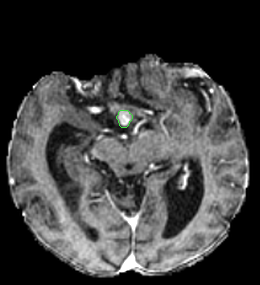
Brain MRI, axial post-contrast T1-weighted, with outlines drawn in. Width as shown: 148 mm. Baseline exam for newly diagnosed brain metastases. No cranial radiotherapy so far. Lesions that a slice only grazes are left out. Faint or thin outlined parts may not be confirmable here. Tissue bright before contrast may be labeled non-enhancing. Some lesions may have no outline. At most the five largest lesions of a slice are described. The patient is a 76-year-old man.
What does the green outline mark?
There is an enhancing nodule near the midline, measuring 10 × 8 mm.